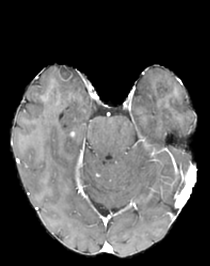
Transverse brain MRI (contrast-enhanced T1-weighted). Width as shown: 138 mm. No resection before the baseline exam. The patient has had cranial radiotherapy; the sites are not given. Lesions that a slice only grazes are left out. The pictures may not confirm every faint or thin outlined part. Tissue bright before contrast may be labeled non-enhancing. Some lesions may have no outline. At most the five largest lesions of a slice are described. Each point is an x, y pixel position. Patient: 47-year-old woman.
This slice shows two metastases. A lesion in the right temporal lobe measures 6 × 4 mm. It has a part labeled non-enhancing. Location in the picture: (71, 134). There is a lesion in the right medial cerebellum, measuring 5 mm. It has a part labeled non-enhancing. In the picture: (97, 175).